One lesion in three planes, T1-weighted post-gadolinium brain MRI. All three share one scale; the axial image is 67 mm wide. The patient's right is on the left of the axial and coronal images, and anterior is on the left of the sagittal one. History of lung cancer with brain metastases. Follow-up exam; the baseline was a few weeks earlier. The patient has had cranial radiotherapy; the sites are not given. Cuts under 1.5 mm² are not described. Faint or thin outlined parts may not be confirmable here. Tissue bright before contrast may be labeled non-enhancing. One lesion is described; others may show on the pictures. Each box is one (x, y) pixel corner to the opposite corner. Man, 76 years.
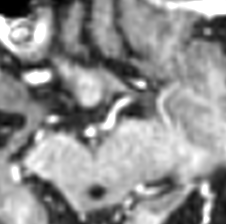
Axial: 10 × 7 mm, box (77, 75) to (99, 106).
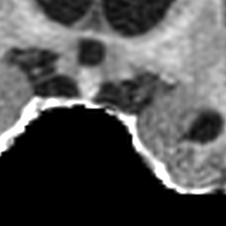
Coronal: 14 × 10 mm, box (77, 63) to (100, 109).
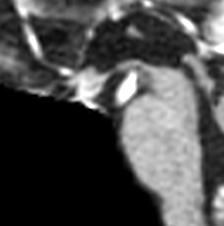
Sagittal: 13 × 11 mm, box (73, 66) to (106, 109).
There is an enhancing lesion near the midline. Overall size: 10 × 7 mm axially, 14 mm craniocaudally; volume 0.39 mL.